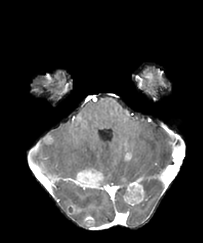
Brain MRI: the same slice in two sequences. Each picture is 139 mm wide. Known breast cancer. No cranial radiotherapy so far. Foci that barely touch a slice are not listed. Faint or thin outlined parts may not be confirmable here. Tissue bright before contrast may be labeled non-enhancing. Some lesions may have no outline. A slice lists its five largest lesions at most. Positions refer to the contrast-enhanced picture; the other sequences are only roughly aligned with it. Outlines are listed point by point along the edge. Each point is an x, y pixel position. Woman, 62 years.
Contrast-enhanced T1-weighted image.
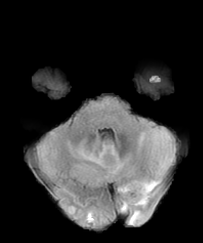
FLAIR image.
A metastasis in the right posterior fossa measures 9 × 8 mm. In the picture: outline 49,133 54,137 53,145 46,145 43,142 43,137. A ring-enhancing metastasis, 10 × 5 mm in two parts, lies near the tentorium on the right. It is ring-enhancing. In the picture: parts at outline 69,207 74,207 75,212 69,214 67,211 and outline 78,209 82,209 82,211 78,213 77,212. An enhancing mass in the right cerebellar hemisphere measures 22 × 13 mm. Surrounding edema measures 71 × 66 mm on this slice. Location in the picture: outline 84,168 94,168 101,171 106,176 108,176 108,180 101,186 80,185 76,182 76,173 83,170. There is a metastatic lesion in the right occipital lobe, measuring 7 × 6 mm. It has a part labeled non-enhancing. Location in the picture: outline 88,214 92,217 94,217 94,222 92,224 87,224 85,221. Near the tentorium on the left there is an enhancing mass, 23 × 18 mm. It shares the same area of edema. Location in the picture: outline 122,177 127,178 128,183 133,181 140,181 145,190 145,196 147,201 142,202 134,207 127,204 124,200 124,195 127,190 127,188 126,185 121,182.